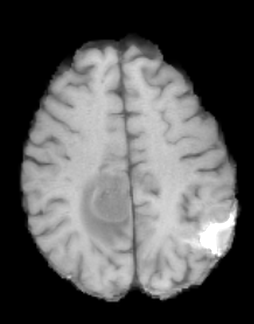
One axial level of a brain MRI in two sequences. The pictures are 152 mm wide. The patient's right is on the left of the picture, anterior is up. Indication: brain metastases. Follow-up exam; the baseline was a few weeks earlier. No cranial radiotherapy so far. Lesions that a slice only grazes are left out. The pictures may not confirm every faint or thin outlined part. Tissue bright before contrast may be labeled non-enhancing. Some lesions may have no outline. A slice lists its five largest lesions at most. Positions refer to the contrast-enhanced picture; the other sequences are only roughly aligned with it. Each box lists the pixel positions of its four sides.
Pre-contrast T1-weighted image.
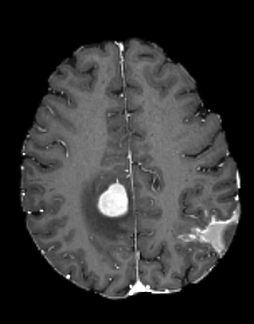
T1-weighted post-gadolinium image.
- There is a surgical cavity in the left parieto-occipital region, 29 × 20 mm on this slice. Position: box left=195, top=216, right=234, bottom=255.
- A metastasis, 23 × 20 mm, lies in the right frontoparietal region. Position: box left=97, top=180, right=129, bottom=218.
- Enhancing tissue at the cavity margin over the left parietal region measures 26 mm from end to end in three parts. Location in the picture: parts at box left=179, top=227, right=203, bottom=242 and box left=205, top=212, right=208, bottom=216 and box left=211, top=215, right=216, bottom=222.